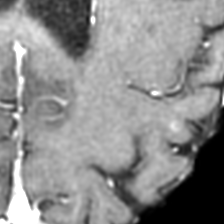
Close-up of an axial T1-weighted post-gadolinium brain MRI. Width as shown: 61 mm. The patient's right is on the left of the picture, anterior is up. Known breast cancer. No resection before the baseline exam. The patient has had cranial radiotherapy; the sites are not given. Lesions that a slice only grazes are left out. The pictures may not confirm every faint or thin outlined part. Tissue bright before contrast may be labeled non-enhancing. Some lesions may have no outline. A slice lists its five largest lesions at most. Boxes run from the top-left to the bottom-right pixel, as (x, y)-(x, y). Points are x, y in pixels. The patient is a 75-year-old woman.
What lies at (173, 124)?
A metastasis, 4 mm, lies in the left parietal lobe.
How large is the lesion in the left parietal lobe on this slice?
About 4 mm.
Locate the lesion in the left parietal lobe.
Box (169, 120)-(182, 133).